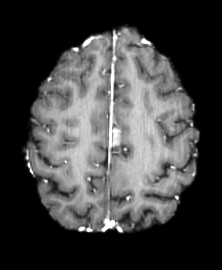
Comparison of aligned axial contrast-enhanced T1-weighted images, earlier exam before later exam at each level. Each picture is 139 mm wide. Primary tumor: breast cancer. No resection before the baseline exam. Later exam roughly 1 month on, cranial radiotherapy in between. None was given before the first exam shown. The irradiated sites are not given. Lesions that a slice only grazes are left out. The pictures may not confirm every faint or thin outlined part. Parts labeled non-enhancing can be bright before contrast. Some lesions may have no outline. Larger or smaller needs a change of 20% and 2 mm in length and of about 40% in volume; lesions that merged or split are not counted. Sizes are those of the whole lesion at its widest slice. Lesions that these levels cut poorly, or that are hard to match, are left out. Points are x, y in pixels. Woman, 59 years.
Level 1, earlier: lesion near the midline, 12 mm, (116, 133).
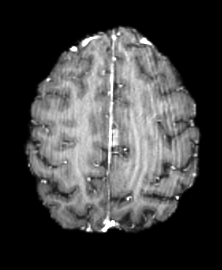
Level 1, later: the lesion near the midline measures 13 mm against 12 mm before (volume 0.35 to 0.22 mL), (115, 132).
Outlined metastases on the whole exam: one earlier, one now. Their total volume went from 0.35 to 0.22 mL.